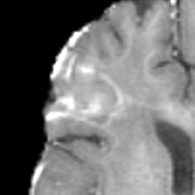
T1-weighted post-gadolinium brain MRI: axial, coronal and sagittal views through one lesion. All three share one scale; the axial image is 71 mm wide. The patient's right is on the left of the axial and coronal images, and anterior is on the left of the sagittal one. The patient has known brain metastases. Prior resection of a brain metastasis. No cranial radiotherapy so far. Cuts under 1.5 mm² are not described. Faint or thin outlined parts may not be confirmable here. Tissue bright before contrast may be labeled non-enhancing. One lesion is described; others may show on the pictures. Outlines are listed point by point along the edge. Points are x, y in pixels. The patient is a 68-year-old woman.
Axial: 30 × 27 mm in two parts, parts at outline (111, 82) (122, 89) (125, 100) (121, 117) (118, 117) (111, 127) (95, 129) (89, 127) (86, 121) (75, 121) (72, 117) (60, 117) (55, 123) (48, 123) (46, 116) (58, 100) (69, 107) (79, 109) (82, 113) (100, 113) (103, 109) (116, 109) (117, 101) (121, 97), except outline (93, 115) (105, 115) (108, 122) (95, 123) and outline (72, 60) (96, 62) (97, 75) (78, 78) (73, 74) (63, 80).
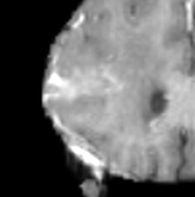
Coronal: 28 mm long and up to 10 mm thick, outline (85, 67) (117, 75) (125, 83) (123, 90) (114, 90) (109, 96) (79, 96) (76, 102) (65, 102) (66, 91) (48, 86) (48, 75) (52, 70) (60, 75) (70, 76).
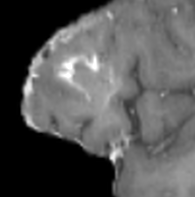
Sagittal: 25 mm long and up to 7 mm thick, outline (93, 51) (100, 52) (100, 59) (112, 63) (116, 73) (122, 75) (123, 86) (117, 91) (108, 105) (107, 96) (113, 88) (113, 77) (101, 67) (97, 68) (91, 75) (86, 67) (78, 64) (75, 69) (75, 79) (81, 85) (77, 88) (69, 88) (65, 83) (55, 79) (55, 69) (63, 58) (89, 55).
Findings: There is enhancement along the surgical cavity in the right frontal lobe. It extends over 30 mm in the axial plane and 21 mm in height; volume 2.2 mL.